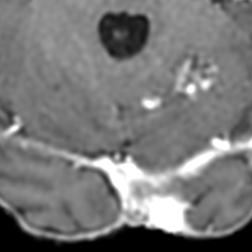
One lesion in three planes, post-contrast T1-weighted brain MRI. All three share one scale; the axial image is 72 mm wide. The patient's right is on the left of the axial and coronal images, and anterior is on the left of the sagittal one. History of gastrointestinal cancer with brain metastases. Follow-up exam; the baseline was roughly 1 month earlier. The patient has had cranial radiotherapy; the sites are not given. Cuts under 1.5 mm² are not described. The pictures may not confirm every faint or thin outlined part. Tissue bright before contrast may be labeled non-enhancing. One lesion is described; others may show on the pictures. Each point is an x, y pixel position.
Axial: 7 × 5 mm, (149, 101).
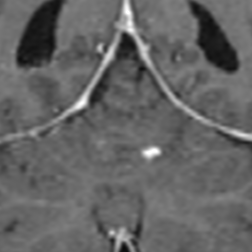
Coronal: 7 × 6 mm, (150, 152).
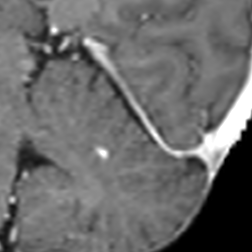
Sagittal: 7 × 4 mm, (101, 151).
The images show enhancement along the surgical cavity in the left medial cerebellum. It extends over 7 mm in the axial plane and 6 mm in height; volume 0.09 mL.